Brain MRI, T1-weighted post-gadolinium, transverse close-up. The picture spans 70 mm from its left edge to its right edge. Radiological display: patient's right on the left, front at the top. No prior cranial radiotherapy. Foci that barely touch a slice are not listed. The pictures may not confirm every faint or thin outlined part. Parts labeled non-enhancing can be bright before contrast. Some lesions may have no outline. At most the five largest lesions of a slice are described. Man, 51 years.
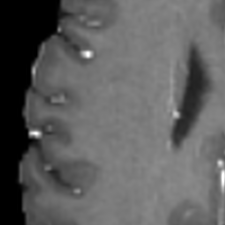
{"lesion 1": "metastasis in the right frontal lobe, 4 mm"}